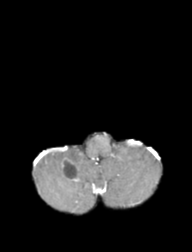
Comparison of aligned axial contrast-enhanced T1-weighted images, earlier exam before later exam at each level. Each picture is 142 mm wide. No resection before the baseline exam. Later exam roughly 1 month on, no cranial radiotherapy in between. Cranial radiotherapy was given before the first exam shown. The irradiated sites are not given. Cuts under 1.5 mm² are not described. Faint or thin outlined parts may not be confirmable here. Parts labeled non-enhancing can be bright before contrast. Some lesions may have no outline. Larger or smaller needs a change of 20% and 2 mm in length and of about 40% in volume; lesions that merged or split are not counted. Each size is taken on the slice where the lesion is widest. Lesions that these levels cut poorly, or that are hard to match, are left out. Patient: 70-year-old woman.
Level 1, earlier: lesion in the right cerebellar hemisphere, 21 mm, faint.
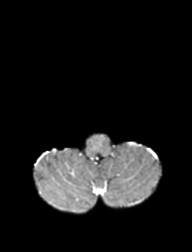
Level 1, later: the lesion in the right cerebellar hemisphere decreased from 21 to 11 mm.
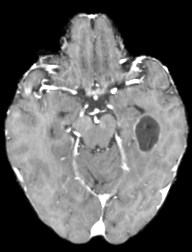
Level 2, earlier: lesion in the left temporal lobe, 31 mm, faint.
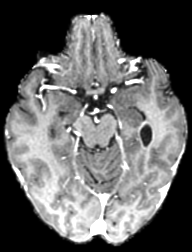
Level 2, later: the lesion in the left temporal lobe decreased from 31 to 22 mm.
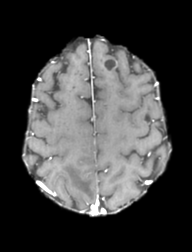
Level 3, earlier: lesion in the left frontal lobe, 12 mm, faint.
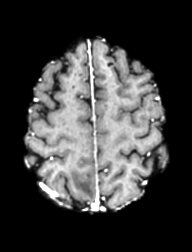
Level 3, later: the lesion in the left frontal lobe decreased from 12 to 8 mm (volume 0.71 to 0.18 mL).
Among the lesions described: three smaller.